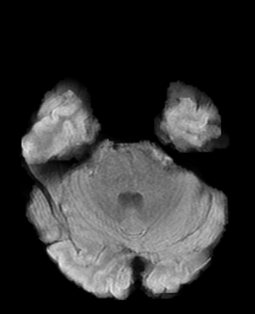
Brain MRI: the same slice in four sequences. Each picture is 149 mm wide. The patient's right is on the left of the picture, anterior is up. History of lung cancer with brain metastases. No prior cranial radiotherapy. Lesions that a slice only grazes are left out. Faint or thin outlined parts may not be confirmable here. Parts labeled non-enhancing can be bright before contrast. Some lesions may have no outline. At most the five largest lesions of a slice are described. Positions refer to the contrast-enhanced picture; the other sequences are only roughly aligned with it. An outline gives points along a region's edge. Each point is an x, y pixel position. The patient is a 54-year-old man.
FLAIR image.
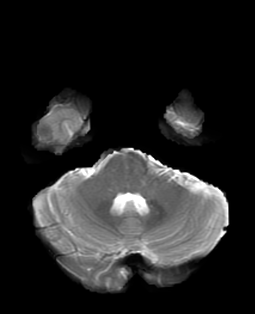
T2-weighted image.
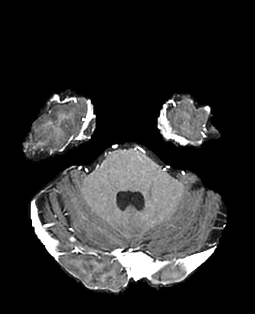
Post-contrast T1-weighted image.
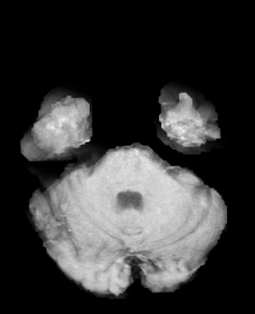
Pre-contrast T1-weighted image.
An enhancing nodule, 5 × 4 mm, lies in the right posterior fossa. In the picture: outline 70,236 73,236 77,239 75,242 70,242 68,240.